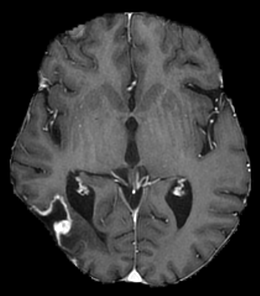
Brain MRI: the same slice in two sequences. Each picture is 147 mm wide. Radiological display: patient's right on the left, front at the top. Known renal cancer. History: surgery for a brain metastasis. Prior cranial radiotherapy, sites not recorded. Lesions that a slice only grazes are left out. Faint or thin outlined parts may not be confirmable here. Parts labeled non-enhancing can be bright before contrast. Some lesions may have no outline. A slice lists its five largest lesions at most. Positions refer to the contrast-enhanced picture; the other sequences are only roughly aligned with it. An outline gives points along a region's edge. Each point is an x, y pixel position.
T1-weighted post-gadolinium image.
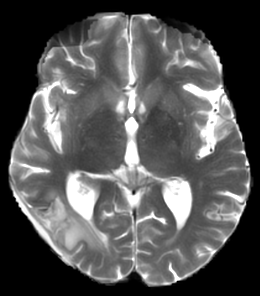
T2-weighted image.
A resection cavity of 17 × 17 mm lies in the right cerebral hemisphere. T2/FLAIR-bright signal of 51 × 28 mm, edema or treatment change, borders it. Position: outline 57,200 62,202 64,210 67,213 67,218 66,220 56,222 53,225 52,230 37,214 38,213 43,216 47,216 51,212 53,204. Enhancement along the surgical cavity in the right cerebral hemisphere measures 26 mm long and up to 8 mm thick. It lies within the bright signal around the cavity. Position: outline 54,195 61,195 64,198 64,201 68,204 68,209 71,212 72,218 71,231 68,235 61,235 59,237 59,241 53,230 53,224 56,221 64,220 67,216 62,204 58,200 53,205 53,209 49,216 41,216 36,213 36,209 43,212 47,208.